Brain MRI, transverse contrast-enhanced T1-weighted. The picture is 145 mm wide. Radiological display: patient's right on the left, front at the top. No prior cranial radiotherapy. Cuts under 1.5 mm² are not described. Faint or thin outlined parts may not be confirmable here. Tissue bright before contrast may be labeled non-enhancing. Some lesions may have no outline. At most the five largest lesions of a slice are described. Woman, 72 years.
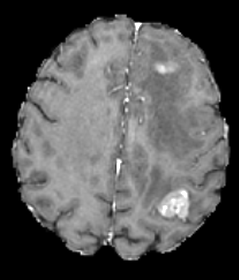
- Two metastases lie at this level.
- In the left frontal lobe there is an enhancing lesion, 15 × 9 mm.
- In the left parietal lobe there is an enhancing lesion, 22 × 19 mm.